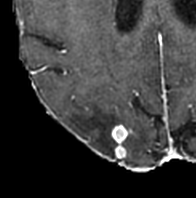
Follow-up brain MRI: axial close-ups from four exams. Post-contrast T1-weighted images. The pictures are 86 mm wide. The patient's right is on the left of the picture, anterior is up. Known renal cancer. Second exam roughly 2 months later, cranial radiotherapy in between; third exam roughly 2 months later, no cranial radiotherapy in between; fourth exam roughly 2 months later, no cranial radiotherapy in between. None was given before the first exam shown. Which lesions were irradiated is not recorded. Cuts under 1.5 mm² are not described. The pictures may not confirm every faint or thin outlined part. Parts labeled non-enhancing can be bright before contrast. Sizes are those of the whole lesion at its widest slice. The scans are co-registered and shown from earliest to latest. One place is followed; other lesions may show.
First exam: 16 × 8 mm, 0.53 mL.
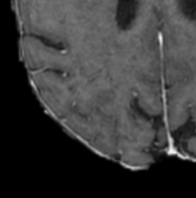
Second exam: no lesion outlined at this place.
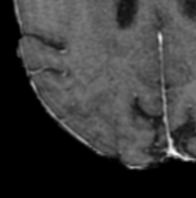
Third exam: no lesion outlined at this place.
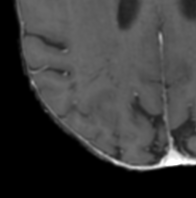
Fourth exam: no lesion outlined at this place.
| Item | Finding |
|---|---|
| Lesion | metastasis in the right parieto-occipital region |
| Second exam | is no longer outlined (previously 16 mm) |
| Third exam | still has no outline |
| Fourth exam | still has no outline |